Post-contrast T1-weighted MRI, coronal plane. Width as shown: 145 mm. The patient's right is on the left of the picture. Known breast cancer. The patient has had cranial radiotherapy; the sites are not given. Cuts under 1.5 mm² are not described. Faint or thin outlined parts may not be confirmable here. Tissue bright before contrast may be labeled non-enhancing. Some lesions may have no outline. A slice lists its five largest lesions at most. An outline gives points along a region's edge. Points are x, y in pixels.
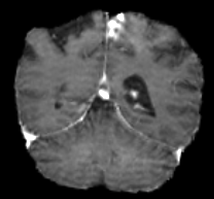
Two lesions are outlined on this slice. There is an enhancing metastasis in the right parieto-occipital region, measuring 8 × 6 mm. It has a part labeled non-enhancing. In the picture: outline (82, 104) (87, 104) (88, 107) (84, 112) (81, 111) (78, 111) (79, 108) (79, 105) (81, 105). In the left frontoparietal region there is a metastasis, 20 × 13 mm. Location in the picture: outline (122, 12) (126, 17) (126, 22) (123, 24) (124, 30) (117, 40) (113, 40) (112, 37) (109, 37) (109, 24) (107, 21) (113, 19).